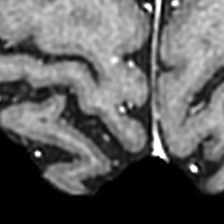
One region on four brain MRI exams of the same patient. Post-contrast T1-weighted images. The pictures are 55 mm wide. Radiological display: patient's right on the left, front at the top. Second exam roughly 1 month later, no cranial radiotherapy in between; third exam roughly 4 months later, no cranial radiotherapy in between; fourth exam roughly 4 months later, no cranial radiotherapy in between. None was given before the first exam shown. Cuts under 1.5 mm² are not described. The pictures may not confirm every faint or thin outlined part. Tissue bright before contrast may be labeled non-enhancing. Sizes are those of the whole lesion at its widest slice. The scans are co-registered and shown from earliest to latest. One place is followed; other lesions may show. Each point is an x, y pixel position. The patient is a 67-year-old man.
First exam: 3 mm, 0.008 mL, (114, 59).
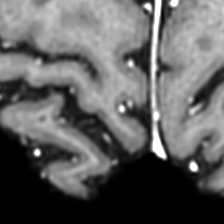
Second exam: no lesion outlined at this place.
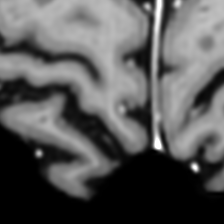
Third exam: no lesion outlined at this place.
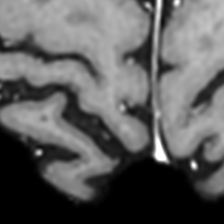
Fourth exam: no lesion outlined at this place.
Findings: A lesion in the right cerebral hemisphere is followed. On the second exam, it is not outlined any more (3 mm before). On the third exam, it still has no outline. On the fourth exam, it still has no outline.
Impression: Lesion in the right cerebral hemisphere: no longer outlined.